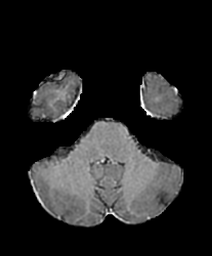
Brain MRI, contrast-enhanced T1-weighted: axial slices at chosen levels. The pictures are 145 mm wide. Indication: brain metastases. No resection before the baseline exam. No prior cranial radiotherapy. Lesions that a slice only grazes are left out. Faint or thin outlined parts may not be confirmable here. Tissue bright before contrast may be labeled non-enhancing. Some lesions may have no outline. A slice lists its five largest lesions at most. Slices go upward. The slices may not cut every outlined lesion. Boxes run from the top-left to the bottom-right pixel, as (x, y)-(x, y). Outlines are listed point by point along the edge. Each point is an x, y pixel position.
Slice 1: No lesion marked on this slice.
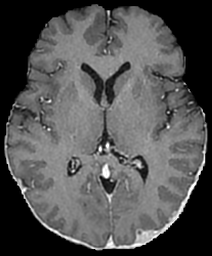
Slice 2: Sheet-like enhancing lesion over the right parieto-occipital region, 81 mm from end to end in three parts, parts at outline (8, 166) (10, 166) (10, 168) (8, 168) and outline (10, 171) (12, 171) (12, 175) (10, 174) and (42, 223); plaque-like enhancing deposit over the left cerebral hemisphere, 85 mm long and up to 10 mm thick, outline (205, 154) (205, 166) (203, 167) (203, 170) (199, 176) (199, 180) (179, 218) (166, 232) (155, 238) (150, 243) (147, 243) (140, 247) (136, 247) (134, 249) (123, 249) (122, 246) (129, 246) (135, 242) (136, 230) (141, 229) (158, 231) (169, 222) (169, 217) (171, 218) (173, 216) (172, 212) (179, 209) (181, 202) (187, 196) (190, 187) (194, 183) (195, 175) (204, 159).
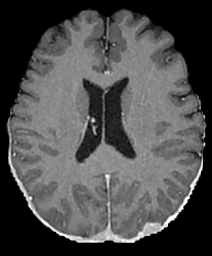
Slice 3: Plaque-like enhancing deposit over the right parieto-occipital region, 94 mm long and up to 4 mm thick, outline (9, 134) (12, 140) (10, 151) (12, 166) (15, 169) (17, 177) (22, 182) (27, 194) (32, 197) (32, 203) (38, 214) (61, 233) (70, 236) (88, 238) (89, 240) (90, 237) (95, 236) (95, 243) (77, 243) (76, 241) (71, 241) (64, 236) (59, 236) (48, 226) (43, 225) (35, 216) (28, 207) (28, 203) (10, 171) (10, 166) (8, 163) (10, 141); plaque-like enhancing deposit over the left cerebral hemisphere, 77 mm long and up to 9 mm thick, outline (203, 161) (203, 168) (195, 186) (195, 189) (192, 192) (183, 210) (176, 219) (173, 220) (168, 225) (168, 227) (161, 232) (152, 234) (150, 236) (145, 236) (134, 243) (125, 243) (125, 239) (130, 239) (137, 236) (138, 232) (143, 230) (143, 226) (147, 222) (158, 222) (162, 226) (164, 222) (171, 215) (174, 214) (184, 201) (185, 197) (190, 194) (191, 184) (199, 172).
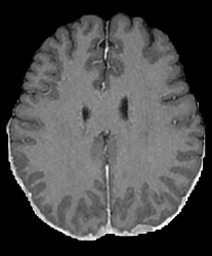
Slice 4: Thin, surface-based enhancing metastasis over the right parieto-occipital region, 90 mm long and up to 5 mm thick, outline (10, 140) (10, 154) (13, 158) (15, 172) (17, 176) (22, 180) (28, 191) (31, 193) (31, 198) (33, 202) (46, 219) (57, 227) (60, 227) (79, 238) (83, 238) (89, 233) (94, 233) (94, 241) (79, 241) (76, 238) (66, 236) (43, 222) (36, 215) (31, 206) (31, 203) (17, 183) (15, 177) (10, 170) (10, 163) (8, 161); sheet-like enhancing lesion over the left cerebral hemisphere, 82 mm from end to end in two parts, parts at outline (203, 159) (203, 170) (201, 172) (201, 176) (195, 186) (195, 189) (191, 193) (181, 212) (168, 225) (160, 230) (157, 230) (154, 232) (148, 232) (145, 234) (140, 234) (138, 236) (125, 236) (125, 231) (129, 232) (139, 224) (151, 225) (154, 227) (156, 227) (160, 225) (168, 217) (173, 215) (177, 211) (179, 205) (181, 204) (181, 199) (186, 195) (195, 180) (196, 176) (199, 173) (202, 165) and outline (205, 146) (205, 157) (203, 157) (203, 148).
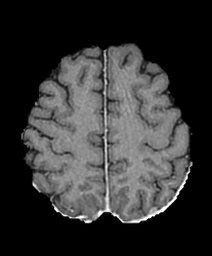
Slice 5: Plaque-like enhancing deposit over the right parieto-occipital region, 50 mm from end to end in six parts, largest parts at outline (54, 206) (58, 209) (58, 210) (59, 212) (56, 212) (56, 211) (55, 210) (54, 210) and (80, 217) and outline (96, 213) (97, 219) (93, 219) (92, 216); plaque-like enhancing deposit over the left cerebral hemisphere, 46 mm long and up to 5 mm thick, outline (185, 182) (183, 188) (180, 191) (179, 195) (176, 197) (176, 200) (175, 200) (164, 212) (161, 212) (159, 214) (157, 214) (147, 220) (143, 220) (140, 222) (131, 222) (133, 220) (139, 220) (141, 218) (145, 217) (153, 207) (157, 207) (158, 210) (160, 210) (161, 208) (167, 205) (176, 195) (177, 190).
{"metastases": "2, total 23 mL", "largest by volume": "85 × 17 mm over the left cerebral hemisphere"}